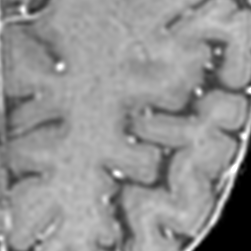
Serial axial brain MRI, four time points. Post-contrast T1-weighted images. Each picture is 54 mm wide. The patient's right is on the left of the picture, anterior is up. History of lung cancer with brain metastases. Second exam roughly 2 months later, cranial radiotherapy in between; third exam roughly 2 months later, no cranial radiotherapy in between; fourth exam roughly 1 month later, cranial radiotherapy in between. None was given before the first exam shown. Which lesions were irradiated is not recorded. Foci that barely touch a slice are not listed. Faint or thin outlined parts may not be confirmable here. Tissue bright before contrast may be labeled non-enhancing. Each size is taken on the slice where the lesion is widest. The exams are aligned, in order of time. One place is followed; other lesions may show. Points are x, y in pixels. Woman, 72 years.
First exam: no lesion outlined at this place.
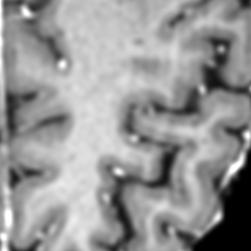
Second exam: no lesion outlined at this place.
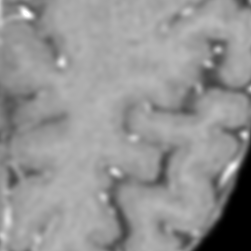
Third exam: no lesion outlined at this place.
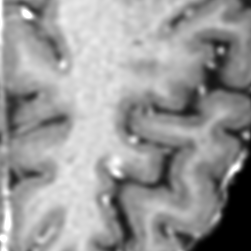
Fourth exam: 3 mm, 0.01 mL, (114, 160).
- A lesion in the left parietal lobe is followed.
- On the second exam, it has no outline yet.
- On the third exam, it has no outline yet.
- On the fourth exam, it is new, measuring 3 mm.